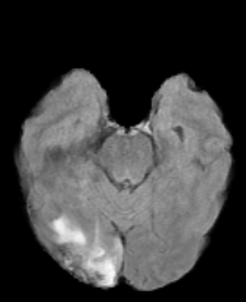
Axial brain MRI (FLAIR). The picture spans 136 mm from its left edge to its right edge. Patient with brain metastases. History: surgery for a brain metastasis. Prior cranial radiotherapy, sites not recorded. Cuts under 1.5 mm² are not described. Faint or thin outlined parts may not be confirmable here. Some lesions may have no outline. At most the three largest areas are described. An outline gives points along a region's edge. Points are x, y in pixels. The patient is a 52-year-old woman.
- The surgical cavity near the tentorium on the right is bordered by 48 × 22 mm of bright signal, edema or treatment change. Extent of the bright signal: outline 61,216 66,216 71,223 86,234 91,246 93,244 95,229 99,230 101,244 111,254 118,255 118,275 115,278 114,285 103,285 102,282 105,280 96,271 85,270 82,267 82,259 88,253 87,250 83,247 75,250 68,245 56,242 52,223.
- Edema of 4 mm is seen at this level, with no outlined lesion in it. Extent of the bright signal: outline 116,244 120,244 120,247 119,249 115,251 115,245.